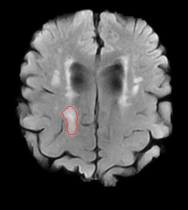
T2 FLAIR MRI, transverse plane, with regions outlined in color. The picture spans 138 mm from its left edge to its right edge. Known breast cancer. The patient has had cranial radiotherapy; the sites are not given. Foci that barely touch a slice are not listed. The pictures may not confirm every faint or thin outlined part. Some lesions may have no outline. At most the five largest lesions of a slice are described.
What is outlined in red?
Edema, covering 1.3 cm² of this slice.